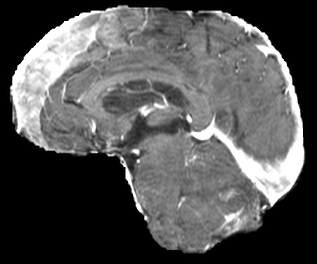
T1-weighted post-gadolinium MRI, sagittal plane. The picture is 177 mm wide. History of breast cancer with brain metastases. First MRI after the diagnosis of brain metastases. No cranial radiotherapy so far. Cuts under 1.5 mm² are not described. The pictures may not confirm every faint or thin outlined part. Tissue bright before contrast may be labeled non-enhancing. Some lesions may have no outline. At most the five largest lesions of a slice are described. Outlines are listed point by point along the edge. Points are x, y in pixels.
Postoperative cavity in the medial cerebellum, mostly on the right, 24 × 17 mm. Position: parts at outline (204, 152) (217, 152) (219, 154) (219, 158) (214, 164) (214, 171) (212, 173) (207, 173) (202, 168) (201, 160) and outline (234, 186) (260, 192) (261, 206) (255, 212) (247, 212) (236, 203) (231, 207) (221, 207) (223, 195).